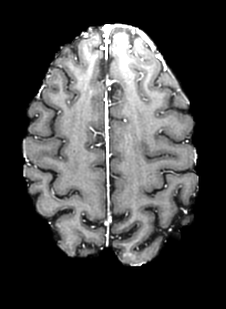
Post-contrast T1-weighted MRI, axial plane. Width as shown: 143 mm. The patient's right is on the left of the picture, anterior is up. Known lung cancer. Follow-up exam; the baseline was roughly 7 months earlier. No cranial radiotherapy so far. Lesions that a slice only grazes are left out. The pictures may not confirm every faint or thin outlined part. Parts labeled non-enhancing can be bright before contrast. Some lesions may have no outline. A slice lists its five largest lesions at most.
Findings: An enhancing lesion in the right parietal lobe measures 2 mm.
Impression: Enhancing nodule in the right parietal lobe.